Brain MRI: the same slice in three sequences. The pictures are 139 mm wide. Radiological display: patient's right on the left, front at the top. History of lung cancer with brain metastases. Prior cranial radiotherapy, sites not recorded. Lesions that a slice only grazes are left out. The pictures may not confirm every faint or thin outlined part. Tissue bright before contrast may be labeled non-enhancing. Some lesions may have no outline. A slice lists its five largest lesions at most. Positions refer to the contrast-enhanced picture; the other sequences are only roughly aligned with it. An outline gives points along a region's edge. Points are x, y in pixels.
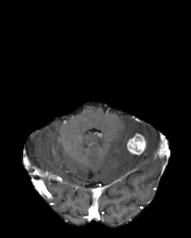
Post-contrast T1-weighted image.
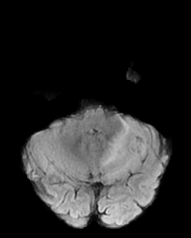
FLAIR image.
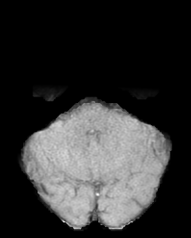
Unenhanced T1-weighted image.
{"lesion 1": "metastasis in the left posterior fossa, 17 × 15 mm, small non-enhancing parts, edema 34 × 19 mm; outline (135, 133) (141, 133) (146, 139) (146, 150) (141, 155) (133, 155) (127, 150) (127, 141)"}